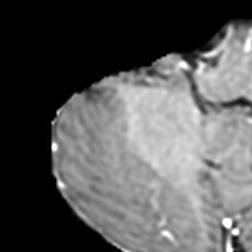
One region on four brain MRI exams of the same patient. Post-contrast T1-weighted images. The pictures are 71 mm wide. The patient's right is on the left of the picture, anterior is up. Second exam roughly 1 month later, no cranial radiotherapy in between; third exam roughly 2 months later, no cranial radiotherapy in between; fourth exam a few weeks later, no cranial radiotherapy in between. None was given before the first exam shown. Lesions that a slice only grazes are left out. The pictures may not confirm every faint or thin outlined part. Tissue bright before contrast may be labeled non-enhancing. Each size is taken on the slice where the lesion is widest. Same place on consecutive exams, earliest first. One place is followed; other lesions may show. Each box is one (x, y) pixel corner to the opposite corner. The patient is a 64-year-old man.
First exam: no lesion outlined at this place.
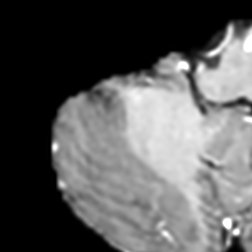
Second exam: no lesion outlined at this place.
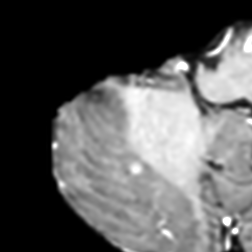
Third exam: 5 × 4 mm, 0.04 mL, box (126, 161) to (144, 174).
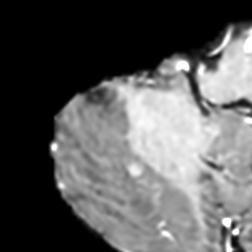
Fourth exam: 5 × 3 mm, 0.04 mL, box (126, 164) to (141, 179).
{"lesion": "metastasis in the right cerebellar hemisphere", "second exam": "has no outline yet", "third exam": "has newly appeared (5 mm)", "fourth exam": "measures 5 mm against 5 mm before (volume 0.04 to 0.04 mL)"}